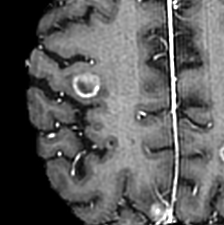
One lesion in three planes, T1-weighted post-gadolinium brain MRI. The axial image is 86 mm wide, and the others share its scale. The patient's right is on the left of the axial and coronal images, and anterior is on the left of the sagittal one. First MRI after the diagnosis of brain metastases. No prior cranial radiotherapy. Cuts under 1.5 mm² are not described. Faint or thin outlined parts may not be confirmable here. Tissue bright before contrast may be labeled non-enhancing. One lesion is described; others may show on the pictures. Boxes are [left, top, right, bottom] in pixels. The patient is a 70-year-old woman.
Axial: 12 × 11 mm, box [73, 73, 102, 100].
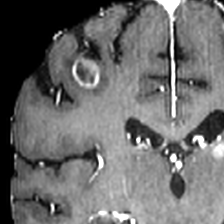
Coronal: 13 × 11 mm, box [71, 59, 102, 89].
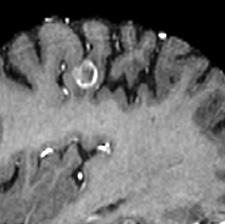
Sagittal: 12 × 10 mm, box [73, 60, 99, 89].
- The images show a metastasis in the right frontoparietal region.
- It measures 12 × 11 mm in the axial plane and 12 mm in total height, with a volume of 0.65 mL.
- About 18% of the lesion does not enhance.